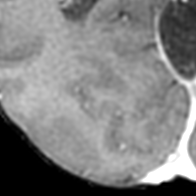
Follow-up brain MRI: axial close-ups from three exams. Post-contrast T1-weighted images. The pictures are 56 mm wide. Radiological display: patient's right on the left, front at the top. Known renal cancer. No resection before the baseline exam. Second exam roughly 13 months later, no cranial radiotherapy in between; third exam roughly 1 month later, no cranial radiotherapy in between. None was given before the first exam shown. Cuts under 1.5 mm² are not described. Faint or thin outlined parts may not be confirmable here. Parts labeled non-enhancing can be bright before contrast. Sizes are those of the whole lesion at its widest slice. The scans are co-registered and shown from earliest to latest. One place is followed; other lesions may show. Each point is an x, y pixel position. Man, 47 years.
First exam: no lesion outlined at this place.
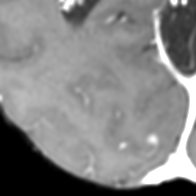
Second exam: 4 mm, 0.03 mL, (151, 137).
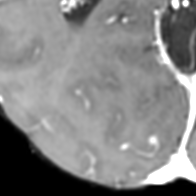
Third exam: 4 mm, 0.02 mL, (152, 140).
The images follow a metastasis near the tentorium on the right. On the second exam, it is new, measuring 4 mm. On the third exam, it measures about the same, 4 mm.